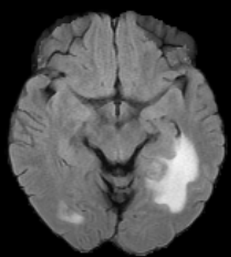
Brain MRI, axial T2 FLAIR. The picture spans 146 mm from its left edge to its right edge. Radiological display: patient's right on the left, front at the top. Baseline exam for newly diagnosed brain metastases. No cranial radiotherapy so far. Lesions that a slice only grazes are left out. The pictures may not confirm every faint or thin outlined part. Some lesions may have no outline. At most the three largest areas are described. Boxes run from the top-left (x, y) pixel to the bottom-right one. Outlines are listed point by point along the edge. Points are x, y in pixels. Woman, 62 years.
- Edema of 51 × 33 mm surrounds an 18 × 18 mm lesion near the tentorium on the left. Extent of the bright signal: box (145, 134) to (199, 214).
- A lesion of 12 × 11 mm in the right temporo-occipital region has surrounding bright signal, in keeping with edema, over 20 × 13 mm. Extent of the bright signal: outline 61,200 64,200 66,203 66,207 63,209 64,213 66,215 70,216 71,218 73,218 78,214 83,215 83,221 80,225 72,225 71,223 67,223 59,218 59,204.